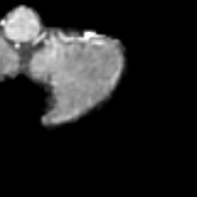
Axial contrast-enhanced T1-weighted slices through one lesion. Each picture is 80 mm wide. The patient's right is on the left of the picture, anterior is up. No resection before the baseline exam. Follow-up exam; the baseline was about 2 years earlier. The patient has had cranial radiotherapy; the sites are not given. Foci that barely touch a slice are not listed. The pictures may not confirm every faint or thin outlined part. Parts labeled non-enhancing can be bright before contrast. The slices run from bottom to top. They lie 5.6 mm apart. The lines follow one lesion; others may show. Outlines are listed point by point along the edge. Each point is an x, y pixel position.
Slice 1: 40 mm from end to end in two parts, parts at outline 57,115 74,116 72,120 65,120 60,125 52,125 51,121 and outline 120,54 124,56 124,70 120,74 115,89 110,80 119,66 118,57.
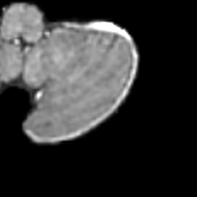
Slice 2: 57 mm from end to end in two parts, parts at outline 23,125 28,125 29,127 32,129 32,135 31,136 27,135 25,130 22,128 and outline 129,46 135,46 137,51 136,77 130,87 129,95 119,104 115,112 93,129 83,132 71,141 36,143 32,140 33,137 70,135 78,125 93,118 96,114 106,111 111,106 113,98 124,89 125,79 130,76 128,72.
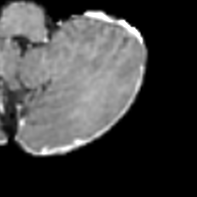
Slice 3: 63 mm from end to end in three parts, parts at outline 22,141 27,142 26,148 19,145 and outline 143,66 146,67 146,73 143,75 141,90 137,93 134,102 131,104 129,110 122,115 117,122 103,135 87,143 85,146 69,149 66,153 34,155 29,152 34,147 41,149 50,149 53,147 69,146 73,142 77,142 81,137 88,135 90,132 96,132 107,119 118,112 119,107 122,106 133,93 137,82 137,73 and outline 145,56 147,57 147,60 146,64 143,65 141,61 142,57.
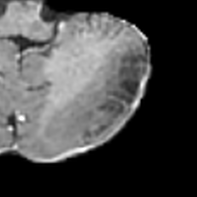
Slice 4: 56 mm long and up to 4 mm thick, outline 143,86 146,86 146,95 141,99 141,105 131,116 129,122 110,141 94,149 88,149 84,153 73,155 71,158 61,160 59,163 32,162 34,159 57,158 62,149 83,147 88,145 90,142 93,142 95,137 106,135 108,133 108,129 114,123 117,123 118,119 122,118 124,114 130,110 130,107 133,105.
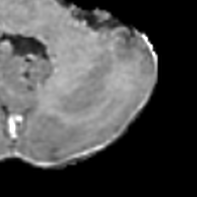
Slice 5: 35 mm from end to end in two parts, faint, parts at outline 112,132 118,132 118,137 111,146 98,149 95,153 91,153 99,142 105,140 and outline 148,91 152,91 153,93 149,97 146,103 146,105 143,107 139,112 135,113 136,106 139,106 141,103 144,103 146,101 146,94.
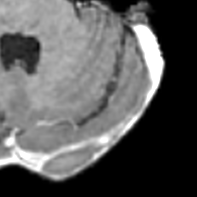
Slice 6: the lesion has no outline here.
- The images show a sheet-like enhancing lesion over the left cerebellar hemisphere.
- It extends over 63 mm in the axial plane and 28 mm in height; volume 3.3 mL.